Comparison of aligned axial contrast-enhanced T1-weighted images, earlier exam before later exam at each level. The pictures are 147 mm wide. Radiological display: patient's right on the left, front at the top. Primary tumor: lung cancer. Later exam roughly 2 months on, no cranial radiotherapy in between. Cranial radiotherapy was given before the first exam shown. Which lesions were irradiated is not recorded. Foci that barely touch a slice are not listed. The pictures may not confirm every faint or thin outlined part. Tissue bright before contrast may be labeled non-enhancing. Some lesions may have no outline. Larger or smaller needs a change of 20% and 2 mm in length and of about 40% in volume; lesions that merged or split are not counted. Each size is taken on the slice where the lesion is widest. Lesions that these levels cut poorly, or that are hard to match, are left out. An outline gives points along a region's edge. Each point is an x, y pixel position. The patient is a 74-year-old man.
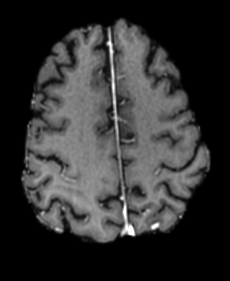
Level 1, earlier: lesion in the left parietal lobe, 8 mm, outline 154,222 160,222 160,227 156,229 151,229 150,225.
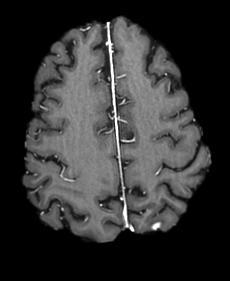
Level 1, later: the lesion in the left parietal lobe shows no clear change in size (8 mm, previously 8 mm), outline 155,222 160,222 161,225 159,228 153,230 151,229 151,225.
Among the lesions described: one stable.